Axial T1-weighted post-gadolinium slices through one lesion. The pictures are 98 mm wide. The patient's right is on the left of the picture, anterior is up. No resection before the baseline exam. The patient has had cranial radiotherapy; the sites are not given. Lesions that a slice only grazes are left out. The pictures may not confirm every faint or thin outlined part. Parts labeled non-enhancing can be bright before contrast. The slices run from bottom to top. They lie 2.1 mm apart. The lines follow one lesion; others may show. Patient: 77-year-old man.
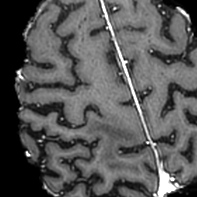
Slice 1: the lesion has no outline here.
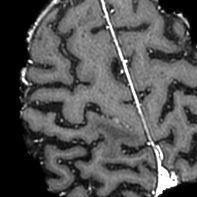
Slice 2: 3 mm.
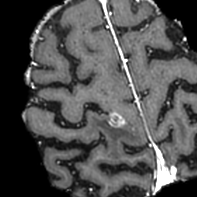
Slice 3: 10 × 8 mm.
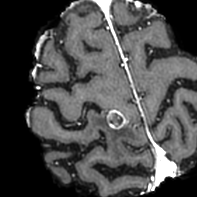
Slice 4: 12 × 10 mm, with a non-enhancing core.
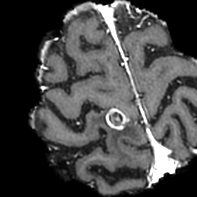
Slice 5: 12 × 11 mm, with a non-enhancing core.
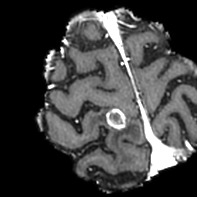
Slice 6: 12 × 10 mm, with a non-enhancing core.
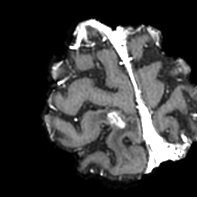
Slice 7: 11 × 8 mm.
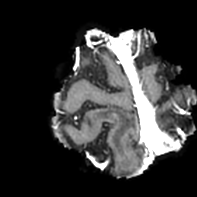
Slice 8: 3 mm.
The images show a metastasis in the right frontoparietal region. Overall size: 12 × 11 mm axially, 13 mm craniocaudally; volume 0.83 mL. About 21% of the lesion does not enhance.